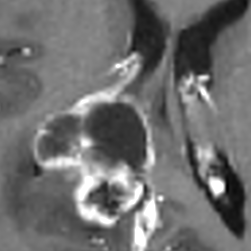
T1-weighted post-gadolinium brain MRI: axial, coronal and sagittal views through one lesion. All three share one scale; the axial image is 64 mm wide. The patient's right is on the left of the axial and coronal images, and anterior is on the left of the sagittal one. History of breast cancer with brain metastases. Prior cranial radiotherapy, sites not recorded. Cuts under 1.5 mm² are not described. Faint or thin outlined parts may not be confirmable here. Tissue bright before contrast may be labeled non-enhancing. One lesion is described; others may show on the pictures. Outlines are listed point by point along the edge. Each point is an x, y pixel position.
Axial: 35 × 32 mm, outline 92,92 127,95 155,132 155,166 139,177 145,194 110,229 76,217 75,184 38,165 31,148 49,114, except outline 107,103 129,106 143,128 143,164 137,170 125,160 99,157 97,143 83,131 77,133 70,143 69,154 43,155 43,140 50,122 62,119 65,114 83,121 93,106 and outline 107,183 108,199 119,203 118,209 110,215 89,201 92,189.
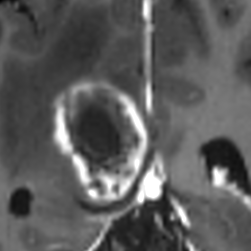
Coronal: 32 mm long and up to 8 mm thick, outline 82,78 107,78 144,116 144,161 127,192 110,201 89,200 53,138 56,99, except outline 99,95 107,97 106,112 111,125 119,132 119,155 107,161 113,175 100,176 105,180 104,192 98,192 92,183 89,167 76,153 70,131 70,124 81,111 81,99.
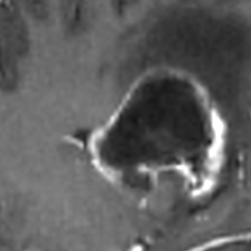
Sagittal: 37 mm long and up to 6 mm thick, outline 151,67 180,67 200,78 228,123 217,189 200,201 187,197 181,178 171,171 161,177 175,185 156,193 148,192 149,179 138,172 139,160 149,165 186,160 196,175 203,174 203,155 212,140 204,132 201,101 183,78 148,79 106,132 100,151 130,190 94,171 86,146 93,129 119,105 133,79.
{"lesion": "enhancement along the surgical cavity in the right cerebral hemisphere", "size": "35 mm in the axial plane and 35 mm in height, 8.4 mL"}